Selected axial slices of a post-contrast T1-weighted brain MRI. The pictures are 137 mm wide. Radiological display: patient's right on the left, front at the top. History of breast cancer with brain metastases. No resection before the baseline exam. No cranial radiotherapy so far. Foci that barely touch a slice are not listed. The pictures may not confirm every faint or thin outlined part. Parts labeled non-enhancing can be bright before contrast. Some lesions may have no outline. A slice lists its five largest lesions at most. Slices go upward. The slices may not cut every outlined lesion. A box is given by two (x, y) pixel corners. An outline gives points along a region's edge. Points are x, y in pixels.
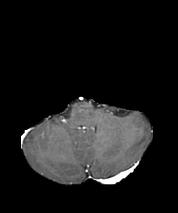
Slice 1: No metastasis is outlined at this level.
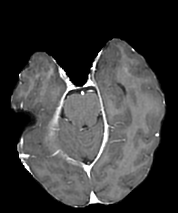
Slice 2: No metastasis recorded here.
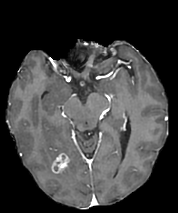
Slice 3: Metastasis in the right temporo-occipital region, 19 × 13 mm, box (51, 152)-(70, 175).
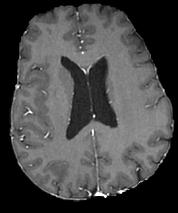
Slice 4: No metastasis is outlined at this level.
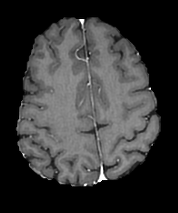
Slice 5: No lesion marked on this slice.
- A single metastasis is outlined in the right temporo-occipital region: 19 × 13 mm, 1.5 mL.